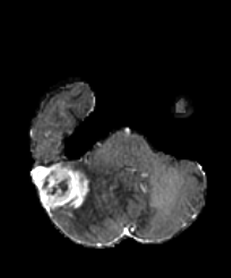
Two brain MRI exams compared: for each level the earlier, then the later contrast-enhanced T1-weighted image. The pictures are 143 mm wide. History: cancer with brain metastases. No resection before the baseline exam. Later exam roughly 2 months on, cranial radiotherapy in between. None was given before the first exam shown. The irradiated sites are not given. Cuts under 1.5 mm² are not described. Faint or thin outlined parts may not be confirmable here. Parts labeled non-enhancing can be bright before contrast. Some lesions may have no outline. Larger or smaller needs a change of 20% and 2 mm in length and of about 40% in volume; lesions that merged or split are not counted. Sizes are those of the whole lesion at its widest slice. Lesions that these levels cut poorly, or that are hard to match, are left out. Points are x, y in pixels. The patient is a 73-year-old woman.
Level 1, earlier: lesion near the tentorium on the right, 33 mm.
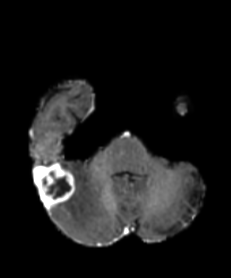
Level 1, later: the lesion near the tentorium on the right measures 29 mm against 33 mm before (volume 11 to 7.8 mL).
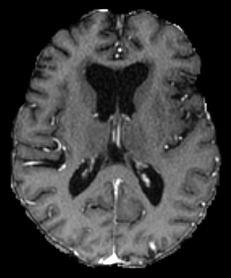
Level 2, earlier: lesion in the left parieto-occipital region, 8 mm.
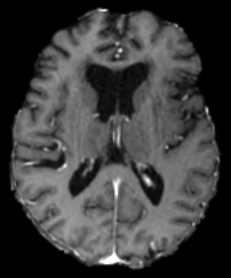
Level 2, later: the lesion in the left parieto-occipital region measures 7 mm, previously 8 mm (volume 0.06 to 0.04 mL).
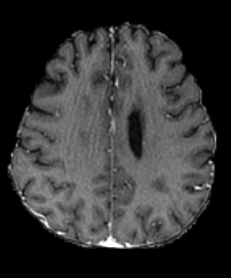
Level 3, earlier: no lesion outlined.
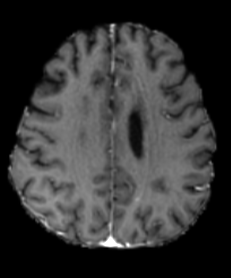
Level 3, later: the lesion in the left parietal lobe is new, measuring 4 mm, (137, 200).
Outlined metastases on the whole exam: two earlier, three now. Their total volume went from 11 to 7.9 mL. Among the lesions described: one new.